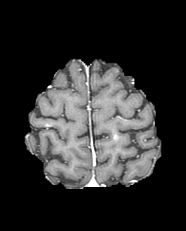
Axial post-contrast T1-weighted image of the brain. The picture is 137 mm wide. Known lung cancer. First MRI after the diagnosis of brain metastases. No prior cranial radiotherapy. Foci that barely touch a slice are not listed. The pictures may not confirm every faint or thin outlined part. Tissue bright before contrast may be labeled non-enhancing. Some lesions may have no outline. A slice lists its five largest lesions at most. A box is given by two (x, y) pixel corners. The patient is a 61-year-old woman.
This slice shows three metastases. There is a lesion in the right frontoparietal region, measuring 7 × 3 mm. It has a part labeled non-enhancing. Location in the picture: box (43, 124)-(52, 128). An enhancing lesion in the left frontoparietal region measures 6 × 5 mm. In the picture: box (113, 134)-(119, 142). In the left frontoparietal region there is a lesion, 9 × 3 mm. It has a part labeled non-enhancing. Location in the picture: box (115, 116)-(127, 122).